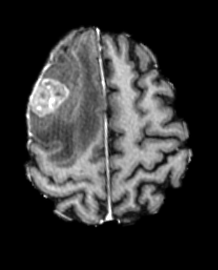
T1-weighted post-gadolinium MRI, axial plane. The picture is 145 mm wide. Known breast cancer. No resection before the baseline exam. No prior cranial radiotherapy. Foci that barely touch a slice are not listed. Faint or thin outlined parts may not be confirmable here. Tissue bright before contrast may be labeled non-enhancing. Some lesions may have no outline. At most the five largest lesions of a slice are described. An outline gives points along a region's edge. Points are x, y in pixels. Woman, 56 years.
Findings: In the right frontal lobe there is a metastasis, 46 × 26 mm. It is partly non-enhancing. In the picture: outline (47, 65) (48, 68) (44, 75) (44, 78) (56, 79) (64, 83) (70, 90) (70, 95) (56, 113) (47, 115) (45, 117) (39, 117) (36, 115) (32, 107) (29, 112) (31, 116) (31, 130) (28, 132) (26, 115) (28, 109) (28, 101) (36, 83) (39, 80) (42, 70).
Impression: Enhancing mass in the right frontal lobe.